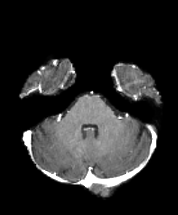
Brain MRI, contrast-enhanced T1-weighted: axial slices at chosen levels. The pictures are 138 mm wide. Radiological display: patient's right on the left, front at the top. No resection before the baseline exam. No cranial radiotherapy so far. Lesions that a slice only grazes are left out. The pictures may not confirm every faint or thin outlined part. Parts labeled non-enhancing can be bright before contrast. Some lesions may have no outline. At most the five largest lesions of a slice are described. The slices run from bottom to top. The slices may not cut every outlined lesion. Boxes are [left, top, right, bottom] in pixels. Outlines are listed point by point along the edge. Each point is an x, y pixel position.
Slice 1: No metastasis recorded here.
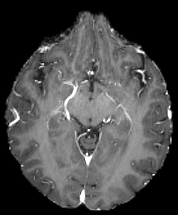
Slice 2: No lesion marked on this slice.
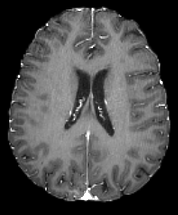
Slice 3: No lesion marked on this slice.
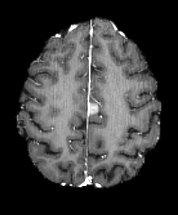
Slice 4: Metastasis near the midline, 12 × 11 mm, outline 89,102 98,103 98,114 89,116.
{"metastasis": "single, 12 × 11 mm near the midline, 0.35 mL"}